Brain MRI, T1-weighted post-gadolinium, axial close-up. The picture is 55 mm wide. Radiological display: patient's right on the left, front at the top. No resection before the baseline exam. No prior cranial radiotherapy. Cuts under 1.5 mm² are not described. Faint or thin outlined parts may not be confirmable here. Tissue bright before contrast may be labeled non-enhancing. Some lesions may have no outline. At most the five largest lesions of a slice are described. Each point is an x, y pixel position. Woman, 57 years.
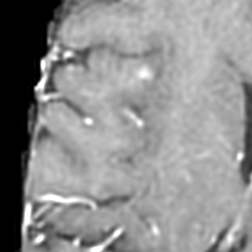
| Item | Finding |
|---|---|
| Lesion 1 | metastasis in the right frontal lobe, 4 mm; (143, 73) |
| Lesion 2 | faint lesion in the right cerebral hemisphere, 2 mm; (147, 234) |